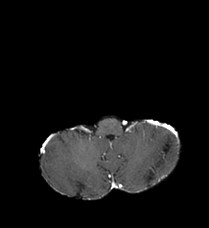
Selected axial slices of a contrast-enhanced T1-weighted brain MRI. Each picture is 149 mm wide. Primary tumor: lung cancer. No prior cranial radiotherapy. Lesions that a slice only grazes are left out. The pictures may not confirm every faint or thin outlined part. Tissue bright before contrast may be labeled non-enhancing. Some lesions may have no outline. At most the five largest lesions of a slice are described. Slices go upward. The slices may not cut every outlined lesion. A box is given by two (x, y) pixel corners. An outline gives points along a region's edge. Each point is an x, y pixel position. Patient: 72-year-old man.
Slice 1: No metastasis recorded here.
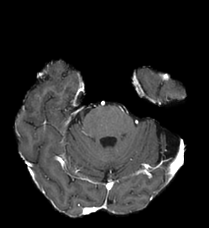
Slice 2: No lesion marked on this slice.
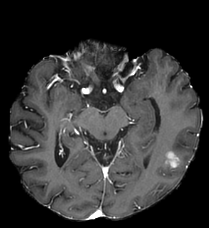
Slice 3: Enhancing metastasis in the left temporoparietal region, 14 × 12 mm, (173, 160).
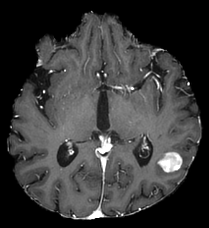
Slice 4: Metastasis in the left temporoparietal region, 19 × 16 mm, (172, 161).
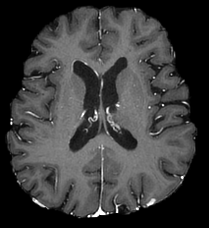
Slice 5: Enhancing lesion in the left parieto-occipital region, 8 × 5 mm, (152, 200).
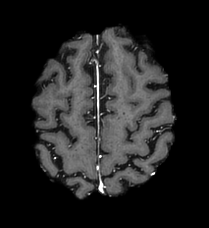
Slice 6: No lesion marked on this slice.
- Two metastases are outlined on this exam, with a total volume of 2.8 mL.
- The largest by volume, 19 × 16 mm, is in the left temporoparietal region.